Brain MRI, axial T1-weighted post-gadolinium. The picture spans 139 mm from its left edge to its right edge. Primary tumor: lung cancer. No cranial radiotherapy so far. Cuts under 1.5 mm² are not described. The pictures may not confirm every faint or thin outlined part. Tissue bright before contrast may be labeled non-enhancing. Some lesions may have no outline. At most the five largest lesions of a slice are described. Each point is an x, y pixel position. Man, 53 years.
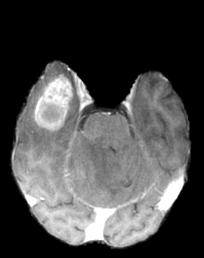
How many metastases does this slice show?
Two: 41 × 24 mm in the right temporal lobe and 3 mm in the right posterior fossa.
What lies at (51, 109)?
In the right temporal lobe there is a metastatic lesion, 41 × 24 mm. It has a part labeled non-enhancing.
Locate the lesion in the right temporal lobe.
(51, 109).